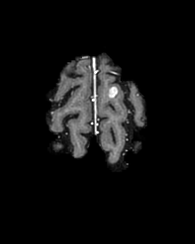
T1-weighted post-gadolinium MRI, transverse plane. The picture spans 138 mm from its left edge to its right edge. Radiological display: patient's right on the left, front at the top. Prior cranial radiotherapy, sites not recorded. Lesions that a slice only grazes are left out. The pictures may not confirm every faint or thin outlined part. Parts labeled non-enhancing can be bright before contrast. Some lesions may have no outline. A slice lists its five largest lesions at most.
- An enhancing nodule in the left frontal lobe measures 10 × 7 mm.